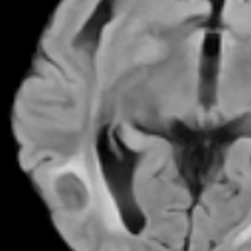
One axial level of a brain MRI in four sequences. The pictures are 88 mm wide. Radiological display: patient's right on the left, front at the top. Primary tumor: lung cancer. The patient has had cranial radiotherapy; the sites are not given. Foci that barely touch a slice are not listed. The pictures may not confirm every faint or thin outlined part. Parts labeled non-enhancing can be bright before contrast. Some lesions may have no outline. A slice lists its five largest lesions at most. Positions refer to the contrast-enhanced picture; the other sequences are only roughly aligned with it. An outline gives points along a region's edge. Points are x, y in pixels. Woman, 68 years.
FLAIR image.
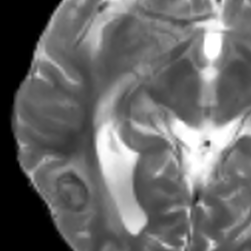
T2-weighted image.
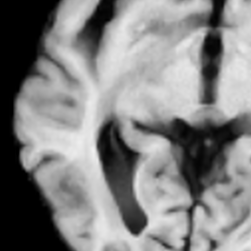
Unenhanced T1-weighted image.
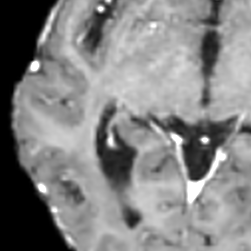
Post-contrast T1-weighted image.
Findings: There is a lesion in the right temporo-occipital region, measuring 9 × 5 mm. It is faint on this slice. Surrounding edema measures 21 × 15 mm on this slice. In the picture: outline (68, 168) (73, 169) (73, 176) (75, 178) (78, 178) (83, 181) (85, 185) (84, 189) (74, 180) (70, 179) (64, 180) (63, 179) (63, 175) (67, 172).
Impression: Poorly enhancing lesion in the right temporo-occipital region.